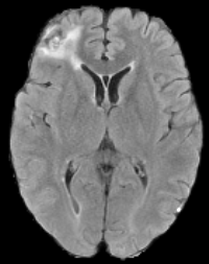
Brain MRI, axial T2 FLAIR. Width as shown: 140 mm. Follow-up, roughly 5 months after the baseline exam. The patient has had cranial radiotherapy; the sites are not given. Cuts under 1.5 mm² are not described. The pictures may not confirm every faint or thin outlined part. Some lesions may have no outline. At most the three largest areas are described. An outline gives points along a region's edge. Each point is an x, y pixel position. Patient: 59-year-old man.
The surgical cavity in the right frontal lobe is bordered by 36 × 36 mm of bright signal, edema or treatment change. Extent of the bright signal: outline 68,24 80,25 82,28 82,34 77,44 77,55 82,62 80,70 74,70 65,60 51,60 48,57 43,60 36,55 36,49 41,42 45,42 47,45 52,43 55,46 56,42 53,37 59,36 61,38 63,36 63,31 58,29 54,35 43,40 43,35 48,26 68,26.